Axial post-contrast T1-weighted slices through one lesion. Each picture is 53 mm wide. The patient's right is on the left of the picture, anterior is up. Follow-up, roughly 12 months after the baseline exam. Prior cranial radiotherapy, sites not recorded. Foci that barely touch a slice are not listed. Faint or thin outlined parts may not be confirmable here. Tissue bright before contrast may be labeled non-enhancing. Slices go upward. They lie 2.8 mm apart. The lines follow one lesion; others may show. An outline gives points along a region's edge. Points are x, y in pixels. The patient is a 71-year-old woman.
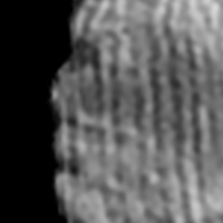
Slice 1: the lesion has no outline here.
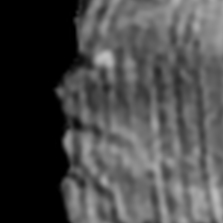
Slice 2: 13 × 12 mm in two parts, parts at outline 123,129 138,133 138,140 130,141 129,138 122,133 and outline 154,121 159,122 156,135 159,139 159,170 134,171 123,159 132,156 140,147 149,151 153,149 151,127.
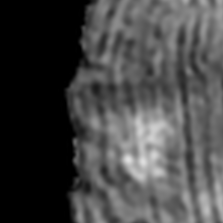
Slice 3: 19 × 17 mm, outline 151,108 162,109 173,120 174,140 168,148 168,178 143,186 131,180 118,162 108,124 124,112.
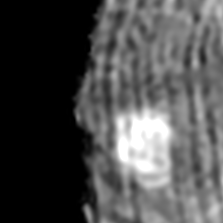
Slice 4: 21 × 18 mm, outline 145,105 166,107 174,125 174,176 157,189 125,180 112,156 115,112.
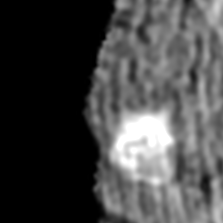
Slice 5: 20 × 18 mm, outline 148,107 169,110 174,128 174,178 163,187 126,179 107,156 121,115.
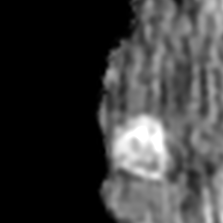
Slice 6: 16 × 14 mm, outline 144,112 169,128 171,159 161,181 132,177 115,165 110,153 115,130.
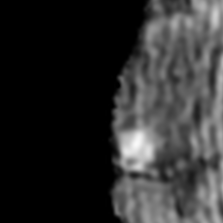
Slice 7: 12 × 9 mm, outline 135,126 151,126 159,142 153,164 143,171 131,171 120,157 120,141.
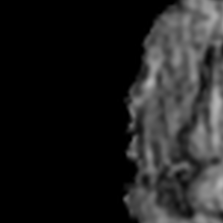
Slice 8: the lesion has no outline here.
The images show an enhancing lesion in the right frontal lobe. It measures 21 × 18 mm in the axial plane and 18 mm in total height, with a volume of 2.7 mL.